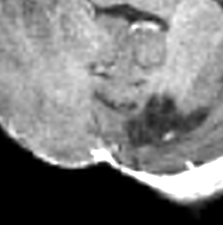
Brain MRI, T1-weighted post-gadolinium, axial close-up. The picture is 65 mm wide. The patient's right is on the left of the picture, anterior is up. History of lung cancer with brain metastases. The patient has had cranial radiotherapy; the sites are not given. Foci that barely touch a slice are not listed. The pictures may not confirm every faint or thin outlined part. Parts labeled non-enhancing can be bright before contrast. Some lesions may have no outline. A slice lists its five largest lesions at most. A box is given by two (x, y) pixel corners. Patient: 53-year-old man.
- Postoperative cavity in the left cerebellar hemisphere, 24 × 16 mm. Position: box (128, 100)-(207, 145).
- There is enhancement along the surgical cavity in the left cerebellar hemisphere, measuring 4 mm. In the picture: box (162, 131)-(174, 140).